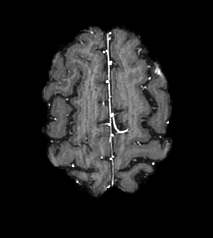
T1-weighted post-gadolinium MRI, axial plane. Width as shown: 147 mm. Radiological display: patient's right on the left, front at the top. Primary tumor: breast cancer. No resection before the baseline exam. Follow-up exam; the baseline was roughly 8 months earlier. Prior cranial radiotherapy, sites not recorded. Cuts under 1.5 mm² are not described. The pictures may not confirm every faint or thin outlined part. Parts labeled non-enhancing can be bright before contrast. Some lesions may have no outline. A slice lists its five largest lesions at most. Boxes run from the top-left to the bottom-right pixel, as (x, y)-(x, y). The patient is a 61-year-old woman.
A sheet-like enhancing lesion, 10 × 5 mm, lies over the left frontal region. In the picture: box (155, 65)-(163, 78).